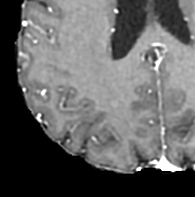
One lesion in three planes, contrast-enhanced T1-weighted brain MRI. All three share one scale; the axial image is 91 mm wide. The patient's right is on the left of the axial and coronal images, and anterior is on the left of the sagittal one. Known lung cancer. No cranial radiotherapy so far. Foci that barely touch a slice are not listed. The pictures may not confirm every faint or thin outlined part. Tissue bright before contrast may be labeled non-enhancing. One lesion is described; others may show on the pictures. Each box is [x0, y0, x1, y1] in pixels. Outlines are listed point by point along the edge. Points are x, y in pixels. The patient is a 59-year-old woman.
Axial: 9 × 6 mm, faint, outline 18,51 26,52 30,56 28,67 25,69 21,69 21,64 25,61 25,60 18,54.
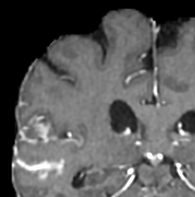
Coronal: 5 mm, box [18, 102, 28, 107].
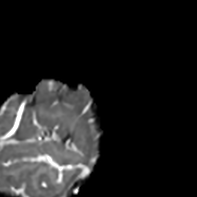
Sagittal: 11 mm from end to end in two parts, faint, parts at box [51, 101, 58, 108] and box [64, 103, 74, 106].
The images show a metastasis in the right parietal lobe. Overall size: 9 × 6 mm axially, 5 mm craniocaudally; volume 0.06 mL.